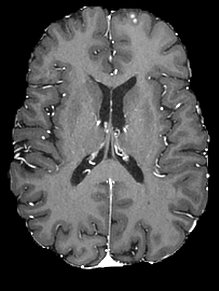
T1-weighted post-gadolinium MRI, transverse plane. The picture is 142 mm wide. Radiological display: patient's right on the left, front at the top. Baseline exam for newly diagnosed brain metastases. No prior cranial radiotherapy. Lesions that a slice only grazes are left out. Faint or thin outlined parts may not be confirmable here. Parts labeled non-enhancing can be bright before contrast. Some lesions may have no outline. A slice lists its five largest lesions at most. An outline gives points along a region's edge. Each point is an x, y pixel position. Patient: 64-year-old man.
Findings: A metastatic lesion in the left frontal lobe measures 7 × 4 mm. In the picture: outline (131, 14) (134, 14) (135, 15) (135, 17) (137, 19) (137, 23) (136, 24) (133, 23) (133, 19) (132, 18) (130, 18).
Impression: Metastatic lesion in the left frontal lobe.